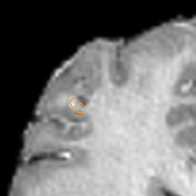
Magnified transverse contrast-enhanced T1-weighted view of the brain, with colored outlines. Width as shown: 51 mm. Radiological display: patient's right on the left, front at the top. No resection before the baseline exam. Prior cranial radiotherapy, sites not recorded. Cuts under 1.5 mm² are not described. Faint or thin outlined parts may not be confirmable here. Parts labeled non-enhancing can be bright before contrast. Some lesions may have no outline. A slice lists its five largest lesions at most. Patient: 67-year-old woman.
Orange: tumor.
A lesion in the right frontal lobe measures 4 mm. Its enhancement is faint at this level.